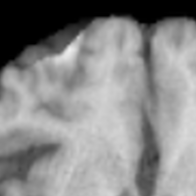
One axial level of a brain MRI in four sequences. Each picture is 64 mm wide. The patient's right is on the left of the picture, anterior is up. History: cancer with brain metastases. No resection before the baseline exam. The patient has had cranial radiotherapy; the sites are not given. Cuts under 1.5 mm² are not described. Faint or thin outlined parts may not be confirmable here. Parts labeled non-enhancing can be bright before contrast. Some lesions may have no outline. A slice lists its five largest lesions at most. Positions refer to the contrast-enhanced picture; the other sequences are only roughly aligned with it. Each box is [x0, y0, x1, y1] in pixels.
Pre-contrast T1-weighted image.
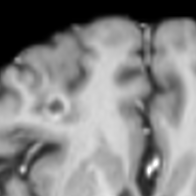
Contrast-enhanced T1-weighted image.
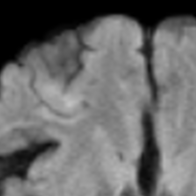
T2 FLAIR image.
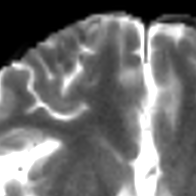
T2-weighted image.
- A faint lesion in the right frontal lobe measures 10 × 10 mm. T2/FLAIR-bright signal around it, in keeping with edema, spans 16 × 11 mm. Position: box [42, 92, 71, 122].